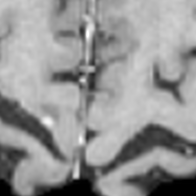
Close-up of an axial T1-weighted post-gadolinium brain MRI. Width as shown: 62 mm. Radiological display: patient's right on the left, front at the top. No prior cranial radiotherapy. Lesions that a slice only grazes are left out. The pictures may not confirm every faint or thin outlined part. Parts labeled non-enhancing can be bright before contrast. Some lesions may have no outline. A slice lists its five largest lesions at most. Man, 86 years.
- An enhancing lesion in the right frontoparietal region measures 5 × 4 mm.